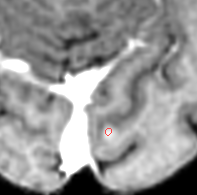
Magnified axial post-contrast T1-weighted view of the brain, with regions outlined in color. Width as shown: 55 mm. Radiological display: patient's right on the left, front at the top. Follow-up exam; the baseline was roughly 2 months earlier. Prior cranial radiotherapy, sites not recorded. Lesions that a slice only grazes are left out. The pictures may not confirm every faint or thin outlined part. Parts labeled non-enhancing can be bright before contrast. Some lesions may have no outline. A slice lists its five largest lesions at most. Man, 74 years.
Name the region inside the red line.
An enhancing nodule near the midline measures 2 mm.